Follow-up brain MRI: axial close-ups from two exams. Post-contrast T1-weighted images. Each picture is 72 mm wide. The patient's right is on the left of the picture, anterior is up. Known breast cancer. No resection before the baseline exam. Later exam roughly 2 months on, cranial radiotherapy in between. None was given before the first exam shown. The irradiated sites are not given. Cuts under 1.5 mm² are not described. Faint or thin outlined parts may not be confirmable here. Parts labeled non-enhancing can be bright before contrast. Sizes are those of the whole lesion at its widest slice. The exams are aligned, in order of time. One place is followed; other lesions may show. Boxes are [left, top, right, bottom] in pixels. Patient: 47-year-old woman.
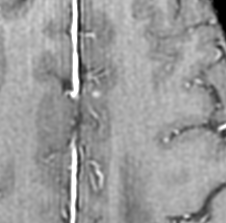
First exam: 4 mm, 0.02 mL, box [92, 90, 103, 99].
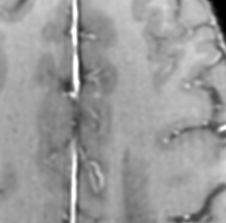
Second exam: 4 mm, 0.02 mL, faint, box [92, 90, 101, 99].
Findings: A metastasis in the left frontal lobe is followed. On the second exam, it measures 4 mm, previously 4 mm (volume 0.02 to 0.02 mL).